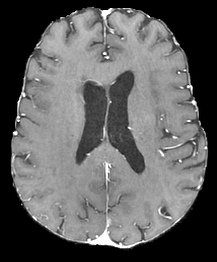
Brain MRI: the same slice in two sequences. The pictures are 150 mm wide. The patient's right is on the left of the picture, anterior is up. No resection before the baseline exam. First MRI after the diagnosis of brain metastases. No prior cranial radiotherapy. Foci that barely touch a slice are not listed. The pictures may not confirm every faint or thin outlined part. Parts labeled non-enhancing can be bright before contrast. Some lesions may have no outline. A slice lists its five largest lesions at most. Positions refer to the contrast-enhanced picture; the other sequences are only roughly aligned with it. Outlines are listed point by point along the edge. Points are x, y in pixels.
Contrast-enhanced T1-weighted image.
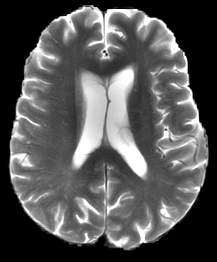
T2-weighted image.
- An enhancing metastasis, 7 × 4 mm, lies in the paramedian parieto-occipital region. Position: outline (107, 217) (110, 217) (112, 220) (112, 223) (109, 227) (107, 227).